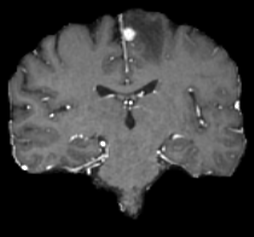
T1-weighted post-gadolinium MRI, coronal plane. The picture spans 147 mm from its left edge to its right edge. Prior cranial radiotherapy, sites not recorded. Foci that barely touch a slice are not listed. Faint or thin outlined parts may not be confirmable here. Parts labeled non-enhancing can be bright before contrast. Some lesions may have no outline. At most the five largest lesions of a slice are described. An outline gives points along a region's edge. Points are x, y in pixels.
Findings: Two lesions are outlined on this slice. Over the right temporal region there is a thin, surface-based enhancing metastasis, 16 mm long and up to 2 mm thick. Position: outline 10,138 13,138 13,143 16,146 16,156 21,164 20,165 16,164 16,161 12,156 12,146 9,144. An enhancing metastasis in the left frontal lobe measures 10 × 10 mm. In the picture: outline 127,26 132,26 138,32 137,38 133,42 127,42 122,36 122,30.
Impression: Multiple brain metastases.